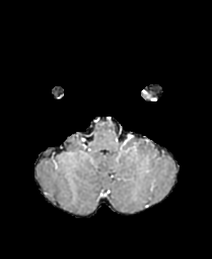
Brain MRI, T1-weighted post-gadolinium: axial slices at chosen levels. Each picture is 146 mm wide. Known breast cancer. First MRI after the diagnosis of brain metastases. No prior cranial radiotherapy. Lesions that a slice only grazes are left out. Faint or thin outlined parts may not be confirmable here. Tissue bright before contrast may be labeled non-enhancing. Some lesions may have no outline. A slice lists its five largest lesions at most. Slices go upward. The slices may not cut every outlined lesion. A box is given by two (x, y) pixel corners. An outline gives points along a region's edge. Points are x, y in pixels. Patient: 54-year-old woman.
Slice 1: Poorly enhancing lesion in the left cerebellar hemisphere, 3 mm, box (145, 169)-(149, 173).
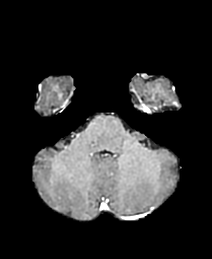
Slice 2: Faint lesion in the right cerebellar hemisphere, 3 mm, box (58, 196)-(62, 200).
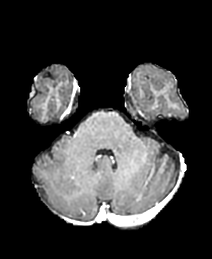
Slice 3: Enhancing metastasis in the right cerebellar hemisphere, 3 mm.
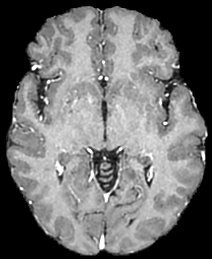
Slice 4: Enhancing lesion in the left frontotemporal region, 5 mm.
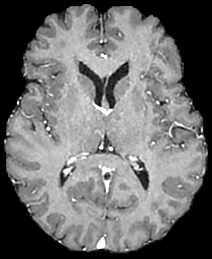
Slice 5: No metastasis is outlined at this level.
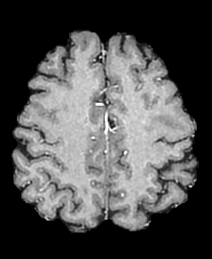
Slice 6: No metastasis is outlined at this level.
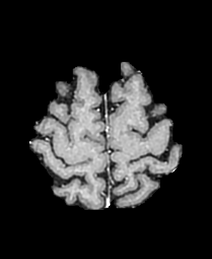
Slice 7: No metastasis recorded here.
- Four metastases are outlined on this exam, with a total volume of 0.05 mL.
- The largest by volume lies in the left frontotemporal region and measures 5 mm.
- One lies above the tentorium and three below it.